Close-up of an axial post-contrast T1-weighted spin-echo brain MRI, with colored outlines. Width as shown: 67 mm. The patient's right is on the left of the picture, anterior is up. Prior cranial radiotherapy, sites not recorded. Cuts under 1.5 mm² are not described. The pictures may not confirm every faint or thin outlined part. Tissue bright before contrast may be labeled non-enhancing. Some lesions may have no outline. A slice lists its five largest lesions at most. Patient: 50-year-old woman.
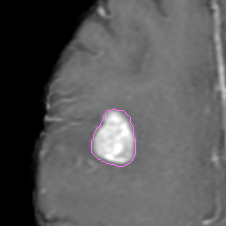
Magenta: tumor.
A metastatic lesion, 17 × 13 mm, lies in the right frontal lobe.